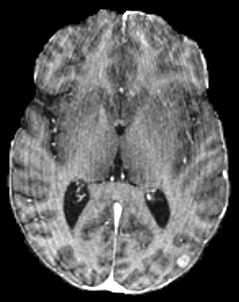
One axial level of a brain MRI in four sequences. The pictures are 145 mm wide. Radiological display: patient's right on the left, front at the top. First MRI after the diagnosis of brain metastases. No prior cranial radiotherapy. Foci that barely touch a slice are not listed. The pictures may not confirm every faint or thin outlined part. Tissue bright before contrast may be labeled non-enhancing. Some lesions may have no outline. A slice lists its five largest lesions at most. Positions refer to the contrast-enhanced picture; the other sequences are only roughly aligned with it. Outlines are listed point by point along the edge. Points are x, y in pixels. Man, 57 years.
Post-contrast T1-weighted image.
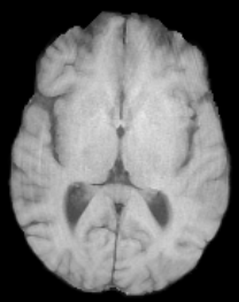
Unenhanced T1-weighted image.
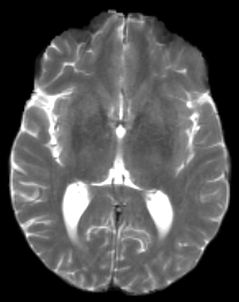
T2-weighted image.
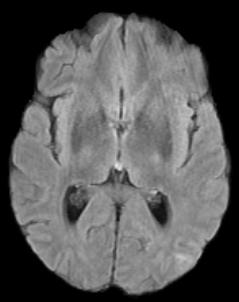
FLAIR image.
{"lesion 1": "enhancing lesion in the left parieto-occipital region, 10 × 7 mm; outline 182,254 187,254 190,256 191,261 185,268 178,268 177,259"}